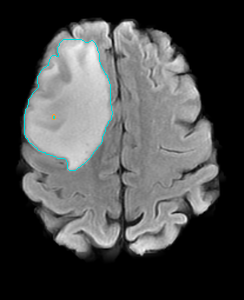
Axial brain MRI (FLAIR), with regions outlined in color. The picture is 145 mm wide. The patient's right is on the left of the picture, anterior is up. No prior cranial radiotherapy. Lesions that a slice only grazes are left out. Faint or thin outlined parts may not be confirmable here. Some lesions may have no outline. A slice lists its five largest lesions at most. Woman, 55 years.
Orange: tumor; cyan: FLAIR-bright signal (edema).
- A metastasis in the right frontal lobe measures 2 mm. Surrounding edema measures 78 × 51 mm on this slice.